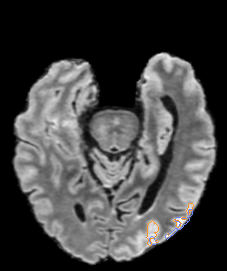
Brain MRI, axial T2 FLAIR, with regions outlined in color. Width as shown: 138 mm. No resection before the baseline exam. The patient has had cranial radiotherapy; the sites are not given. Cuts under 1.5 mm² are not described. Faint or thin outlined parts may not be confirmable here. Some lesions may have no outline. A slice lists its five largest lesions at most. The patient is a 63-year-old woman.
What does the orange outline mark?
FLAIR-bright signal (edema or treatment change), covering 0.6 cm² of this slice.
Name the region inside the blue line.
There is a lesion over the left parieto-occipital region, measuring 32 mm from end to end in four parts.